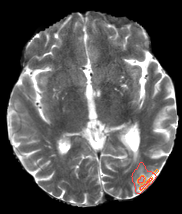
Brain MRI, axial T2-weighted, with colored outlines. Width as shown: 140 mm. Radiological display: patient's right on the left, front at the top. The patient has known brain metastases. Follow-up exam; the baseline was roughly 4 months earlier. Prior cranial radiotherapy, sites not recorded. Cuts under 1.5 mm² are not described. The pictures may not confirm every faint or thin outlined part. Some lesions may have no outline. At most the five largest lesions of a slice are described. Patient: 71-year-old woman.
Orange: tumor; red: edema.
A metastasis over the left parieto-occipital region measures 20 mm from end to end in three parts. Surrounding edema measures 24 × 18 mm on this slice.